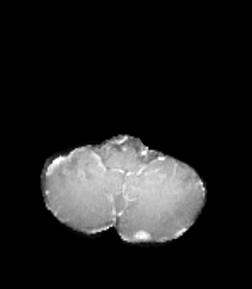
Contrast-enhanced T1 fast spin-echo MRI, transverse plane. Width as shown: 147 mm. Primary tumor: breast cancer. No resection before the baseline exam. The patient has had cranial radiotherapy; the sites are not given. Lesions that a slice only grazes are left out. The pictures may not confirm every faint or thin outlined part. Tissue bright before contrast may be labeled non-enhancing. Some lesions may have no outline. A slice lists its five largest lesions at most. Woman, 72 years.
A metastasis in the left cerebellar hemisphere measures 10 × 7 mm.